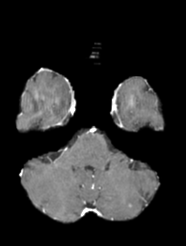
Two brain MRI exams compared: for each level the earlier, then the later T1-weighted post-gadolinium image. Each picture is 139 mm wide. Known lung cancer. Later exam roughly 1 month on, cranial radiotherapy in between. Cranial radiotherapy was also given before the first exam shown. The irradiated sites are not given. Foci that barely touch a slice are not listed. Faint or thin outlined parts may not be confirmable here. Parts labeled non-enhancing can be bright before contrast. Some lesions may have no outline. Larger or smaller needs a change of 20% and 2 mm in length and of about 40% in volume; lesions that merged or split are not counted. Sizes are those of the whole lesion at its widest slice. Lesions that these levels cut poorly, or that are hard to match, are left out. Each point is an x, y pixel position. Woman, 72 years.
Level 1, earlier: lesion in the left cerebellar hemisphere, 4 mm, faint, (129, 204).
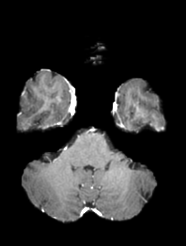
Level 1, later: the lesion in the left cerebellar hemisphere is no longer outlined (previously 4 mm).
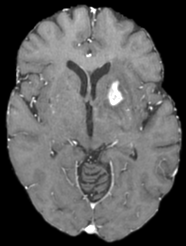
Level 2, earlier: lesion in the left deep gray matter, 21 mm.
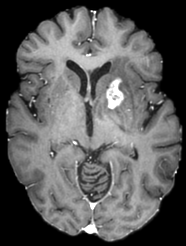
Level 2, later: the lesion in the left deep gray matter has grown from 21 to 26 mm.
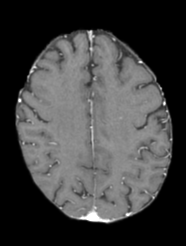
Level 3, earlier: lesion in the left frontoparietal region, 3 mm, faint, (120, 117).
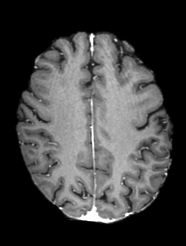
Level 3, later: the lesion in the left frontoparietal region is no longer outlined (previously 3 mm).
Findings: Among the lesions described: one larger and two no longer outlined.